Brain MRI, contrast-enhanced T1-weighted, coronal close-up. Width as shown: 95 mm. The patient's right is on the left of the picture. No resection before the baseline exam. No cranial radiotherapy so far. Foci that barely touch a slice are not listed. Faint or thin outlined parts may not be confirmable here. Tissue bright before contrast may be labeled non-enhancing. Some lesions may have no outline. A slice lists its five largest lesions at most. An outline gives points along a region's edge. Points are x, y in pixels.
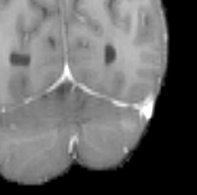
There is a poorly enhancing lesion in the left cerebellar hemisphere, measuring 9 × 8 mm. In the picture: outline (123, 119) (132, 119) (133, 121) (138, 122) (138, 127) (133, 133) (123, 133) (123, 129) (119, 125) (119, 122).